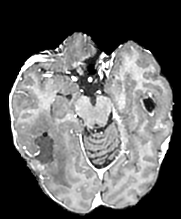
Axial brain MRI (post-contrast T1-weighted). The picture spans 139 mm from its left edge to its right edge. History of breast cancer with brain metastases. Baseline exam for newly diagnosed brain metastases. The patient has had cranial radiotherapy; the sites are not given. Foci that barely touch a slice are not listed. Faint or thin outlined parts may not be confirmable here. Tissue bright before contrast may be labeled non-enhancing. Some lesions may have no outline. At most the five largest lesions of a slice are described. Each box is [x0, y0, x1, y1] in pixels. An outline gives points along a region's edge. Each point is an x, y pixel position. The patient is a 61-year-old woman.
{"cavity": "in the right temporal lobe, 28 × 16 mm; outline 44,132 47,132 52,138 54,154 52,156 51,161 44,166 44,165 43,168 37,165 33,160 34,156 37,156 40,153 40,147 34,144 34,138 38,135 41,135", "lesion 1": "enhancement along the surgical cavity in the right temporal lobe, 4 mm, faint; box [36, 146, 41, 148]"}